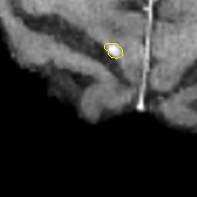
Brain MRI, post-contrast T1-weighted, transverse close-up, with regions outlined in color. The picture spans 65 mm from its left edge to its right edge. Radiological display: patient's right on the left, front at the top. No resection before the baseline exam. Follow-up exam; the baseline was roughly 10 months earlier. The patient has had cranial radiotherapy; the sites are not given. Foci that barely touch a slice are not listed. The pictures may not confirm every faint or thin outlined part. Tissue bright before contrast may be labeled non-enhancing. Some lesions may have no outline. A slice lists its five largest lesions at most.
Yellow: tumor.
Findings: There is an enhancing lesion in the right frontoparietal region, measuring 7 × 5 mm.